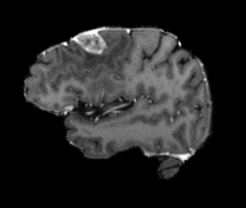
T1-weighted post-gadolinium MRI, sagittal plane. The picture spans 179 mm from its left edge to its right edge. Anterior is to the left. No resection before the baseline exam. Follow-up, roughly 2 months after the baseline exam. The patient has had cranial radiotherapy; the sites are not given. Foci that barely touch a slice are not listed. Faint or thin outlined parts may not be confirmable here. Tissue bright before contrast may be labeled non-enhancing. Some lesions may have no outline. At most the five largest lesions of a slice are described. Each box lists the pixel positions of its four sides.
{"lesion 1": "enhancing mass in the right frontal lobe, 37 × 19 mm, non-enhancing center; box left=71, top=27, right=120, bottom=54"}